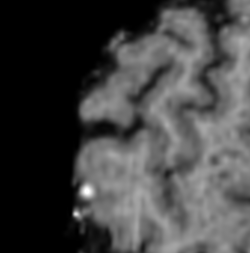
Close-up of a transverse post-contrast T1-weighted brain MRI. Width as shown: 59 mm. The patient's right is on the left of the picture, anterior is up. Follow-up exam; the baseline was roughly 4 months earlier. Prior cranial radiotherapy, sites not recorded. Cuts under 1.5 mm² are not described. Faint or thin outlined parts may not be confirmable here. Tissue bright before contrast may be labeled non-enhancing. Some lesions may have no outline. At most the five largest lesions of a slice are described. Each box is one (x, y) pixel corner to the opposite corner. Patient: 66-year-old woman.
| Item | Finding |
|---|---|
| Lesion 1 | enhancing metastasis in the right frontal region, 4 mm; box (79, 183) to (97, 201) |